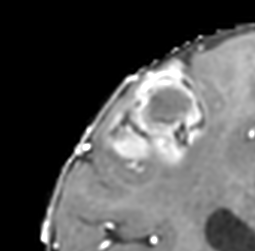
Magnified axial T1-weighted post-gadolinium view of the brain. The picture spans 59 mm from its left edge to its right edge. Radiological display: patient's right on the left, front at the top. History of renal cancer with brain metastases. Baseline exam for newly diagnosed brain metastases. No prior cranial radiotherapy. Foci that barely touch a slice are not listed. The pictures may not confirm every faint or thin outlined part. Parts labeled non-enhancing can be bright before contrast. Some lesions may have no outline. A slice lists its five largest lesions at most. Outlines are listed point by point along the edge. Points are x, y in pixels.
{"lesion 1": "metastasis in the right frontal lobe, 26 × 21 mm, with a part labeled non-enhancing; outline (172, 62) (198, 87) (208, 127) (177, 166) (130, 165) (102, 143) (102, 130) (146, 73)"}